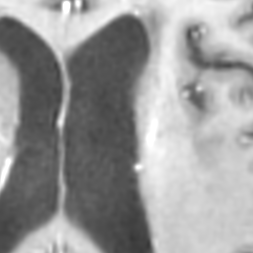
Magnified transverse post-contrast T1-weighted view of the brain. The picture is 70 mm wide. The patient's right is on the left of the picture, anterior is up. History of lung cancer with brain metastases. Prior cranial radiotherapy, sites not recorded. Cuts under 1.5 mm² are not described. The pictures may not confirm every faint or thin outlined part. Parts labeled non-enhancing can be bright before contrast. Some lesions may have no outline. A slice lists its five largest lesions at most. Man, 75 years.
{"lesion 1": "metastatic lesion in the left subinsular region, 3 mm, with a part labeled non-enhancing"}